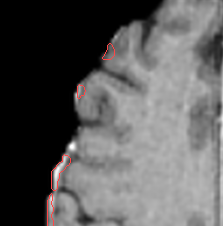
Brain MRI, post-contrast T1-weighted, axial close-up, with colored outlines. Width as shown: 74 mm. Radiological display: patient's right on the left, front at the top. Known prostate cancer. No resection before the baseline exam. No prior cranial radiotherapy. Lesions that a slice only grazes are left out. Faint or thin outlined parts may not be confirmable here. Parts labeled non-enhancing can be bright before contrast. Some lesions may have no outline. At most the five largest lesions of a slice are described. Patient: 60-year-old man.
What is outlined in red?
A plaque-like enhancing deposit, 48 mm from end to end in three parts in the part shown, lies on both sides of the midline. A faint lesion at the surface of the right frontal lobe measures 6 × 3 mm.